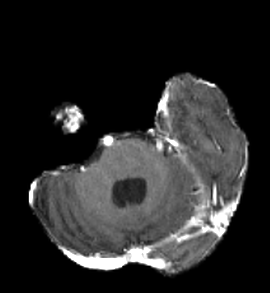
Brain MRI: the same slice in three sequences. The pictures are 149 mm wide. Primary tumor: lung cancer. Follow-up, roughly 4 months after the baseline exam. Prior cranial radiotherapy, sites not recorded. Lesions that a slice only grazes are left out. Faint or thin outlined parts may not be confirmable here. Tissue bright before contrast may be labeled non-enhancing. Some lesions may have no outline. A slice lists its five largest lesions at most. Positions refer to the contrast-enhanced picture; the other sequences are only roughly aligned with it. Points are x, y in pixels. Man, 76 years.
T1-weighted post-gadolinium image.
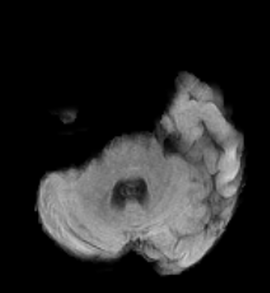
FLAIR image.
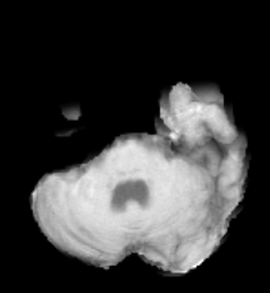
Unenhanced T1-weighted image.
- An enhancing metastasis in the left posterior fossa measures 6 × 5 mm. There is no edema around it at this level. Location in the picture: (159, 145).